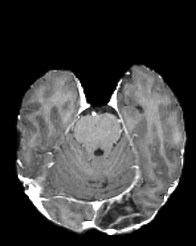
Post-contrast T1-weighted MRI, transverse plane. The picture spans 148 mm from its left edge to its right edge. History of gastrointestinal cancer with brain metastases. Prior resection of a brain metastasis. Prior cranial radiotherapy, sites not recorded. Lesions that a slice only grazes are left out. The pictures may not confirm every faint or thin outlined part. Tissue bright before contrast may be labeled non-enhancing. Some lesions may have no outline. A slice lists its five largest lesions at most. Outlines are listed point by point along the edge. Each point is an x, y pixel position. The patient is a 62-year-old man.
Postoperative cavity near the tentorium on the left, 32 × 24 mm. Position: outline 122,200 138,209 139,223 121,231 104,230 100,227 103,205.